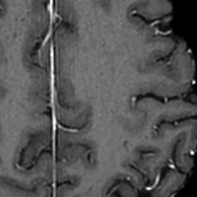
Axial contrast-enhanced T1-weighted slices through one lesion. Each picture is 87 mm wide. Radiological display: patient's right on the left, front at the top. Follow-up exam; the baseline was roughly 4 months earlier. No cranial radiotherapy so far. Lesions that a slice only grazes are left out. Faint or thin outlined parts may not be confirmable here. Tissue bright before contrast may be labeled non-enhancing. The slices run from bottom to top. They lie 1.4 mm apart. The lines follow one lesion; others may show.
Slice 1: the lesion has no outline here.
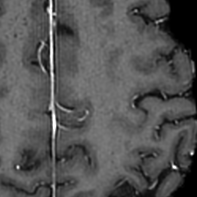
Slice 2: 7 × 2 mm.
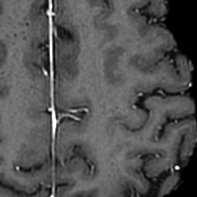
Slice 3: 8 × 2 mm.
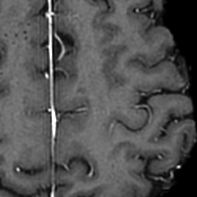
Slice 4: 10 × 2 mm.
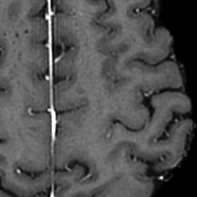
Slice 5: 9 × 2 mm.
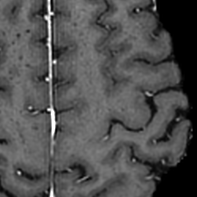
Slice 6: 8 × 2 mm.
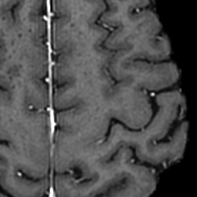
Slice 7: 8 × 2 mm.
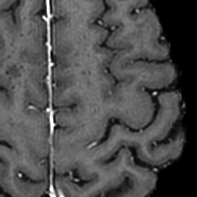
Slice 8: 8 × 2 mm.
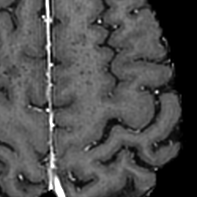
Slice 9: the lesion has no outline here.
Findings: The images show an enhancing lesion in the paramedian frontoparietal region. It measures 10 × 2 mm in the axial plane and 10 mm in total height, with a volume of 0.10 mL.